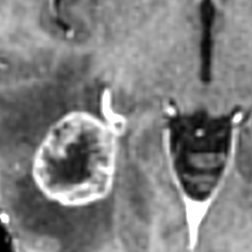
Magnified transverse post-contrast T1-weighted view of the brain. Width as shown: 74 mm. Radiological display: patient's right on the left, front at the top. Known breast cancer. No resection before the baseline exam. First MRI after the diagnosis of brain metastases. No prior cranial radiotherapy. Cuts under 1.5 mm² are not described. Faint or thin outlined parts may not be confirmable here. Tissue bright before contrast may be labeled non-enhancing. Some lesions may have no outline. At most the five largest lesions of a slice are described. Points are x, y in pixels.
{"lesion 1": "ring-enhancing lesion in the right cerebral hemisphere, 29 × 25 mm, rim-enhancing; (74, 165)"}